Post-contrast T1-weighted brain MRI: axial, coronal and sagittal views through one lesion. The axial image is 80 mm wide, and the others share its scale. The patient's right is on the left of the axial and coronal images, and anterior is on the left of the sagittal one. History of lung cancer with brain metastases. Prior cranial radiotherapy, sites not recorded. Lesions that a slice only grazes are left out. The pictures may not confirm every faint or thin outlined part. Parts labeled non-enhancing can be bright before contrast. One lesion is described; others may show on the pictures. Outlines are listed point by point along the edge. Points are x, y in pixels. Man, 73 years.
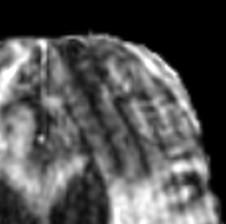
Axial: 40 mm long and up to 4 mm thick, outline 123,41 134,47 139,47 141,52 151,55 152,63 157,65 161,72 166,73 169,80 177,81 180,89 185,93 194,117 199,121 198,126 187,123 185,114 181,111 179,100 172,93 171,88 161,86 147,68 139,63 137,60 139,56 122,46.
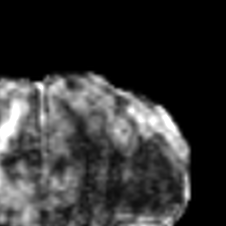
Coronal: 30 mm long and up to 5 mm thick, outline 129,98 145,98 150,106 157,108 154,114 160,116 162,122 167,122 172,132 177,132 174,138 185,150 185,163 179,162 171,147 148,126 140,111 128,106.
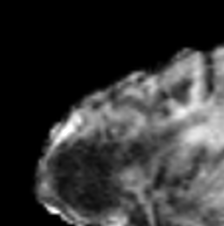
Sagittal: 26 × 6 mm, outline 81,106 92,107 92,112 87,114 84,126 69,136 65,145 55,152 53,159 45,162 45,154 53,143 55,132 62,130 67,118 70,118 73,112 78,112.
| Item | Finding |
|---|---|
| Lesion | plaque-like enhancing deposit over the left frontal region |
| Size | 40 mm in the axial plane and 26 mm in height, 1.8 mL |